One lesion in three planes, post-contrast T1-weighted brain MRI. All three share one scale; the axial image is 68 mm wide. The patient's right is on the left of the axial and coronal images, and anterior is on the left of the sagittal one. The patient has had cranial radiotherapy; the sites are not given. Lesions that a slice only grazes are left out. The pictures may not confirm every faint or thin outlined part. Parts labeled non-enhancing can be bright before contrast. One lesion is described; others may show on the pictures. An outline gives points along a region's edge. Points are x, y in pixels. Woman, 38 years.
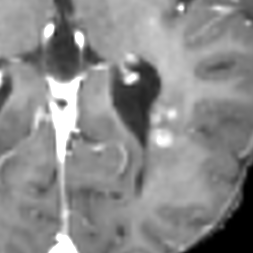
Axial: 8 × 5 mm, outline 159,106 175,106 176,120 168,122 163,119 159,124 153,124 150,115 156,113.
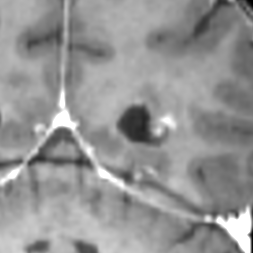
Coronal: 8 × 6 mm, outline 162,107 176,112 176,128 168,128 157,137 151,131 158,123.
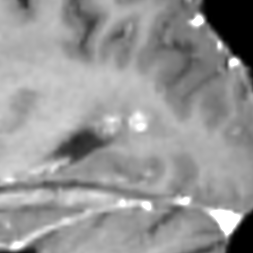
Sagittal: 7 × 5 mm, outline 113,108 119,110 122,122 112,132 105,132 106,112.
There is a metastasis in the left cerebral hemisphere. Overall size: 8 × 5 mm axially, 8 mm craniocaudally; volume 0.10 mL. The part labeled non-enhancing makes up 40% of its volume.